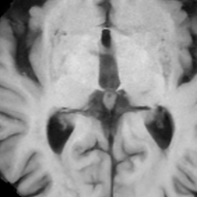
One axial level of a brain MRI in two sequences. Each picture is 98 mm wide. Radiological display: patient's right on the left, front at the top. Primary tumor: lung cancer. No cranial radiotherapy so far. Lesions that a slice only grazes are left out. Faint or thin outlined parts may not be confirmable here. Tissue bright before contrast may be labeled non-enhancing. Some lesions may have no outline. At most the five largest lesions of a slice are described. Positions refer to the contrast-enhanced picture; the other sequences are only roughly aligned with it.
Pre-contrast T1-weighted image.
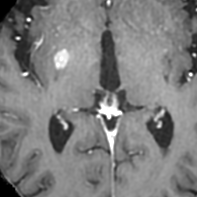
T1-weighted post-gadolinium image.
Findings: An enhancing lesion in the right deep gray matter measures 12 × 9 mm.
Impression: Enhancing metastasis in the right deep gray matter.